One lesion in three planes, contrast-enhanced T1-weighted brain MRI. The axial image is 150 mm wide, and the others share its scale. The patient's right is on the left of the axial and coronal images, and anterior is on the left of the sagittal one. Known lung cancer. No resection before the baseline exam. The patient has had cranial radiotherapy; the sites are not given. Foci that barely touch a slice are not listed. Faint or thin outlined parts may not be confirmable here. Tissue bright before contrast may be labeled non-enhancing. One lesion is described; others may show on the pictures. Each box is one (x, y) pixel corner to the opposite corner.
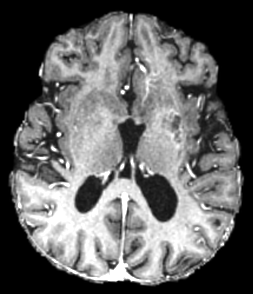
Axial: 25 × 11 mm, box (165, 108) to (183, 149).
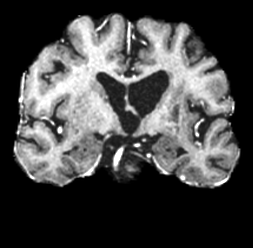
Coronal: 16 × 12 mm, box (166, 98) to (182, 125).
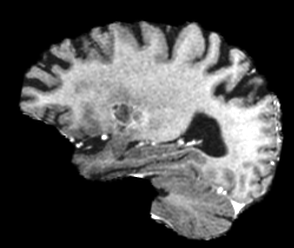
Sagittal: 25 × 17 mm in two parts, parts at box (108, 107) to (111, 111) and box (113, 98) to (149, 125).
There is a metastasis in the left deep gray matter. Overall size: 25 × 11 mm axially, 17 mm craniocaudally; volume 1.2 mL. The part labeled non-enhancing makes up 92% of its volume.